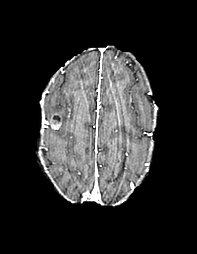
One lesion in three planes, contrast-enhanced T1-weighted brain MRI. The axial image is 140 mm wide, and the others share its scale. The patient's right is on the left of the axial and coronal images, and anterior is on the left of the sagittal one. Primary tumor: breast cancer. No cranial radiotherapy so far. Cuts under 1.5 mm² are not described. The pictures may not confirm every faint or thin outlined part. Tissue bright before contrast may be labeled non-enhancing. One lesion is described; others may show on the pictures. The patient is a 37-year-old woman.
Axial: 13 × 9 mm.
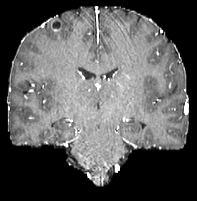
Coronal: 10 × 9 mm.
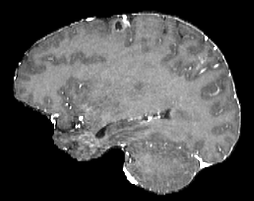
Sagittal: 13 × 10 mm.
Findings: The images show a metastasis in the right frontal lobe. It measures 13 × 9 mm in the axial plane and 10 mm in total height, with a volume of 0.52 mL. About 24% of the lesion does not enhance.